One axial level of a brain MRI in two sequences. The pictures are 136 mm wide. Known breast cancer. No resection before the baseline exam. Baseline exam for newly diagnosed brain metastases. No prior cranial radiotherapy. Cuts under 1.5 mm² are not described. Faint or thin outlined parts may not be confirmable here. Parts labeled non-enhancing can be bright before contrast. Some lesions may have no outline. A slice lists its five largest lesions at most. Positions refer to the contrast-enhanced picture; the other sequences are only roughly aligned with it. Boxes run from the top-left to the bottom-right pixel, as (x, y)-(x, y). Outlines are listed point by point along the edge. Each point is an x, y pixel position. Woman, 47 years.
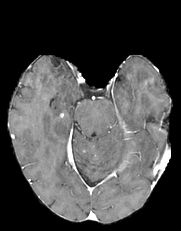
Post-contrast T1-weighted image.
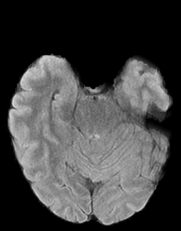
FLAIR image.
Findings: Two metastases lie at this level. In the right temporal lobe there is a metastasis, 6 × 4 mm. It has a part labeled non-enhancing. No surrounding edema is seen on this slice. In the picture: outline (62, 112) (65, 113) (65, 117) (61, 119) (59, 117). A lesion in the right medial cerebellum measures 4 mm. It is faint on this slice. No surrounding edema is seen on this slice. In the picture: box (82, 149)-(87, 154).
Impression: Multiple brain metastases.